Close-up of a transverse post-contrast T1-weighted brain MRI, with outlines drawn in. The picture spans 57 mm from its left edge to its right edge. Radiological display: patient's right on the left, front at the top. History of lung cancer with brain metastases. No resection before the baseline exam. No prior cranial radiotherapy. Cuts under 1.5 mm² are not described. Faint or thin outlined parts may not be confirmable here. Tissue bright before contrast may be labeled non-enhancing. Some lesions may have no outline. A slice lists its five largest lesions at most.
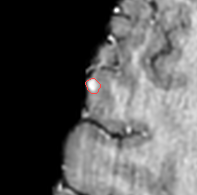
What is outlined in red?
An enhancing lesion at the surface of the right frontal region measures 4 mm.